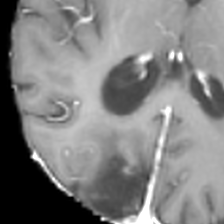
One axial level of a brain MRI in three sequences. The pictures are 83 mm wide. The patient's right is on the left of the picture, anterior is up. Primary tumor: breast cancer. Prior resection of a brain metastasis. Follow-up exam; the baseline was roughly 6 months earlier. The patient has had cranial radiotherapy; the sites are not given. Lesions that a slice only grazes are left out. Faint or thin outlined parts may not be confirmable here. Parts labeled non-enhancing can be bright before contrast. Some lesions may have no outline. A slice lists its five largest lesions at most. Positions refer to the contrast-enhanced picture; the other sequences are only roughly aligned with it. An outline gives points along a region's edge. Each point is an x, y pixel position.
Post-contrast T1-weighted image.
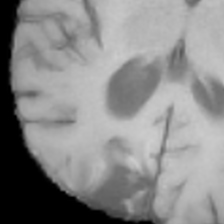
Pre-contrast T1-weighted image.
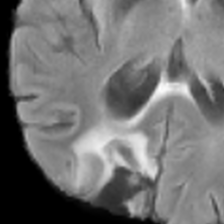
T2 FLAIR image.
Findings: A resection cavity of 29 × 26 mm lies in the right parieto-occipital region. T2/FLAIR-bright signal of 38 × 31 mm, edema or treatment change, borders it. Position: outline 110,142 117,142 129,162 125,173 130,174 135,167 149,178 148,200 140,216 105,218 79,196 80,187 105,177 100,159. There is enhancing tissue at the cavity margin in the right parieto-occipital region, measuring 13 mm long and up to 4 mm thick. It is faint on this slice. It lies within the bright signal around the cavity. Position: outline 117,142 124,142 130,147 131,152 136,155 138,164 131,170 133,174 123,172 123,168 128,165 128,162 117,149.
Impression: Enhancement along the surgical cavity in the right parieto-occipital region.